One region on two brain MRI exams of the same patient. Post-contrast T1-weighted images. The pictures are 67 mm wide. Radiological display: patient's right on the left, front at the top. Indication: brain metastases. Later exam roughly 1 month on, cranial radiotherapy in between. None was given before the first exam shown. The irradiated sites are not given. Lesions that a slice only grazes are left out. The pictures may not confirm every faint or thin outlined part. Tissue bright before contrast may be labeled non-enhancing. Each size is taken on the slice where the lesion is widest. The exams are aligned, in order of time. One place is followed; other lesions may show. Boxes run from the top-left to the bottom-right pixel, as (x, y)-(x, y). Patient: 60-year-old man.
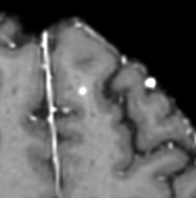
First exam: 4 mm, 0.03 mL, box (79, 86)-(87, 97).
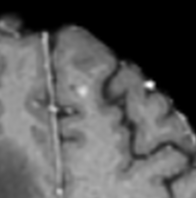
Second exam: 5 mm, 0.03 mL, box (77, 85)-(89, 97).
Findings: The images follow a lesion in the left frontal lobe. On the second exam, it measures 5 mm, previously 4 mm (volume 0.03 to 0.03 mL).